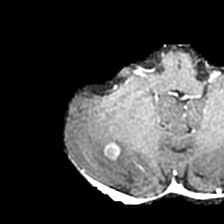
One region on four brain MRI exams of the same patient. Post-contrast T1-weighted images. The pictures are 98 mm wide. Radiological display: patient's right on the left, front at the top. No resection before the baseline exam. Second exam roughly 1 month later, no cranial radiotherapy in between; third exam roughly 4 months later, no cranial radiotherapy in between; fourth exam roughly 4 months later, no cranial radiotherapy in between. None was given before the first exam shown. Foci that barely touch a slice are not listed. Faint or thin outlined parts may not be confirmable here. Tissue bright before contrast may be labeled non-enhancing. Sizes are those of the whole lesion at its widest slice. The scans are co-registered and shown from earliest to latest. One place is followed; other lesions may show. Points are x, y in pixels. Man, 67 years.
First exam: 9 × 8 mm, 0.24 mL, (112, 151).
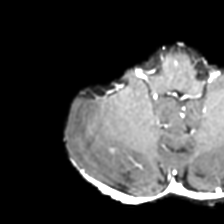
Second exam: 4 mm, 0.02 mL, (112, 151).
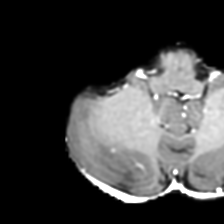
Third exam: 3 mm, 0.01 mL, (112, 150).
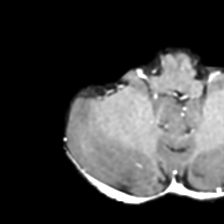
Fourth exam: no lesion outlined at this place.
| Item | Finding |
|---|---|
| Lesion | metastasis in the right cerebellar hemisphere |
| Second exam | has shrunk from 9 to 4 mm |
| Third exam | measures 3 mm, previously 4 mm (volume 0.02 to 0.01 mL) |
| Fourth exam | has no outline now; it measured 3 mm |